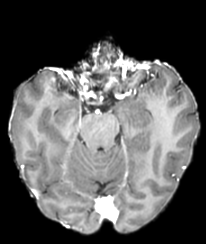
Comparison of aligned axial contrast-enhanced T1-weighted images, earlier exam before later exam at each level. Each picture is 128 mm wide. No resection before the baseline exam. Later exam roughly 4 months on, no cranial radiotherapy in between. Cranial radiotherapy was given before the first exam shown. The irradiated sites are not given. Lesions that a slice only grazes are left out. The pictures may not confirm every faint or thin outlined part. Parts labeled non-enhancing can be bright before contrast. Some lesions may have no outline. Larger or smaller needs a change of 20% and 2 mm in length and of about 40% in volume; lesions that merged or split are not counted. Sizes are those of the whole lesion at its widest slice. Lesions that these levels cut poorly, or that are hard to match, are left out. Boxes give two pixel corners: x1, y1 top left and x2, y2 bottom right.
Level 1, earlier: lesion in the right temporal lobe, 4 mm, box x1=49 y1=77 x2=56 y2=83.
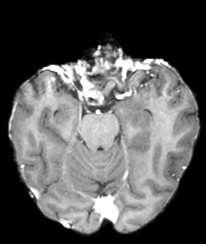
Level 1, later: the lesion in the right temporal lobe measures 4 mm, previously 4 mm (volume 0.02 to 0.02 mL), box x1=50 y1=77 x2=55 y2=83.
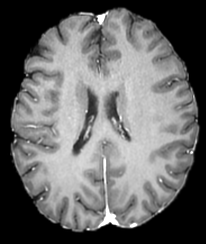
Level 2, earlier: lesion in the right cerebral hemisphere, 4 mm, faint, box x1=57 y1=138 x2=62 y2=143.
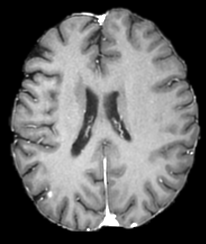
Level 2, later: the lesion in the right parieto-occipital region was not there before and measures 5 mm, box x1=47 y1=191 x2=53 y2=198; the lesion in the right cerebral hemisphere measures 3 mm, previously 4 mm (volume 0.01 to 0.008 mL), box x1=57 y1=138 x2=61 y2=141.
Among the lesions described: one new.